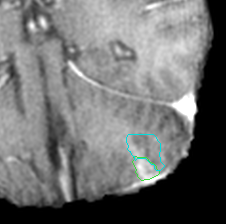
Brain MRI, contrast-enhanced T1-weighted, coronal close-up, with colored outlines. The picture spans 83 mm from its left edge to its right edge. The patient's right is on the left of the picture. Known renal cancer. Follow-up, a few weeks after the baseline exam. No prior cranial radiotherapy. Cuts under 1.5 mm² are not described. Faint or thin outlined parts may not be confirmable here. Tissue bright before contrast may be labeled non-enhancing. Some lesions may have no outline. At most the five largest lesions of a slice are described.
Green: tumor; cyan: surgical cavity.
A resection cavity of 18 × 11 mm lies in the left cerebellar hemisphere. There is enhancing tissue at the cavity margin in the left cerebellar hemisphere, measuring 11 × 8 mm.